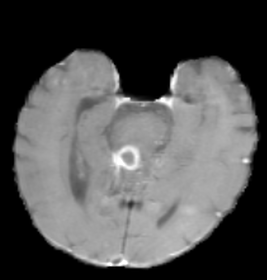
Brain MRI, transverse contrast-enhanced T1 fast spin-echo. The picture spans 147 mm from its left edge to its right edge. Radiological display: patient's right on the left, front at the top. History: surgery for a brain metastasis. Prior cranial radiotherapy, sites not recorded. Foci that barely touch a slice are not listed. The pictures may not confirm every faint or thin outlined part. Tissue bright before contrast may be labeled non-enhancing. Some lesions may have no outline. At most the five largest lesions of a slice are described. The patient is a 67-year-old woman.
- An enhancing lesion in the right posterior fossa measures 16 × 15 mm. A non-enhancing core lies within it.